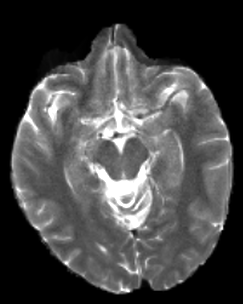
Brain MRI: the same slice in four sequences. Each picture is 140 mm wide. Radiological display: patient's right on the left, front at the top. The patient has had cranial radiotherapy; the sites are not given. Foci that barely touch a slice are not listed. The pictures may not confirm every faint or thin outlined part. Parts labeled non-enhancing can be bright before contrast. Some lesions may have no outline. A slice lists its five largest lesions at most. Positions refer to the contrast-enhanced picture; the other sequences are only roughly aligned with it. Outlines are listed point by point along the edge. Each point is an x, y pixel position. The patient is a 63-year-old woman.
T2-weighted image.
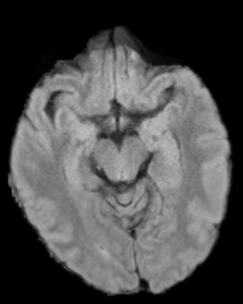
T2 FLAIR image.
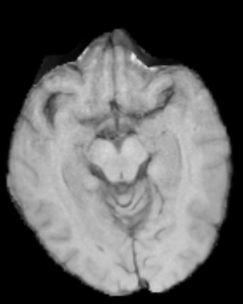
Unenhanced T1-weighted image.
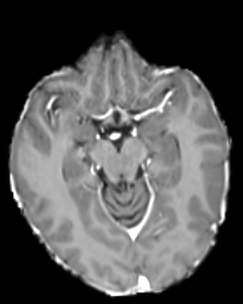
Post-contrast T1-weighted image.
There is a sheet-like enhancing lesion on the right, measuring 93 mm from end to end in four parts. Location in the picture: largest parts at outline 10,173 13,174 13,176 16,179 16,185 17,186 18,194 21,196 21,201 22,202 22,205 24,206 24,210 21,210 20,208 18,207 18,205 16,201 13,198 12,188 10,187 9,185 9,175 and outline 29,222 33,222 36,224 38,229 41,231 41,234 43,238 45,239 45,241 49,245 50,250 48,250 43,244 40,243 40,238 30,227 and outline 50,251 55,252 58,257 63,260 68,268 62,267 62,266 59,263 57,263 55,260 51,259 50,256 52,254. There is a plaque-like enhancing deposit over the right frontotemporal region, measuring 58 mm long and up to 3 mm thick. Location in the picture: outline 63,66 67,66 67,70 64,74 47,79 30,96 28,112 24,115 22,119 21,125 18,128 16,142 10,149 9,145 12,142 13,130 16,127 17,121 20,118 22,110 24,109 25,101 28,99 29,91 43,77 52,73 54,70 59,70. A sheet-like enhancing lesion, 46 mm from end to end in two parts, lies over the left cerebral hemisphere. It is faint on this slice. Position: parts at outline 188,70 191,70 196,76 200,78 204,83 204,85 206,86 209,90 210,90 211,96 213,97 215,101 215,105 211,104 211,102 210,101 210,95 207,93 207,92 204,90 196,81 195,81 194,78 189,73 188,73 and outline 215,106 216,109 218,110 219,115 222,118 223,123 227,127 227,132 228,133 228,136 230,138 226,138 224,136 224,134 223,133 223,129 222,127 219,124 218,122 218,120 216,119 216,116 214,113 214,110 215,109.